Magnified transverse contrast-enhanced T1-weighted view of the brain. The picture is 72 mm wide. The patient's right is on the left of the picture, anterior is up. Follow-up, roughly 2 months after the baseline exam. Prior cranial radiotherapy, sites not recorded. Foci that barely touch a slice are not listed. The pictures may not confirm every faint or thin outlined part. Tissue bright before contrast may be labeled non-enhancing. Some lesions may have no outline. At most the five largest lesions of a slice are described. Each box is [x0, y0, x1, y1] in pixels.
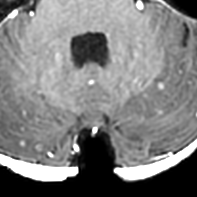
Findings: There is an enhancing metastasis in the right cerebellar hemisphere, measuring 3 mm. Position: box [19, 141, 26, 147]. In the right cerebellar hemisphere there is a faint lesion, 3 mm. In the picture: box [35, 143, 42, 152]. There is an enhancing lesion in the cerebellum near the midline, measuring 3 mm. Position: box [88, 80, 95, 86]. In the left cerebellar hemisphere there is an enhancing metastasis, 3 mm. Position: box [158, 82, 164, 89]. There is an enhancing metastasis in the left cerebellar hemisphere, measuring 2 mm. Location in the picture: box [158, 110, 162, 114].
Impression: Multiple brain metastases.